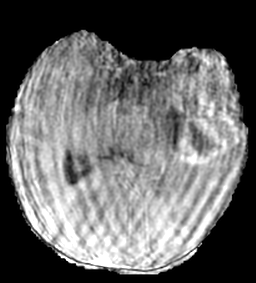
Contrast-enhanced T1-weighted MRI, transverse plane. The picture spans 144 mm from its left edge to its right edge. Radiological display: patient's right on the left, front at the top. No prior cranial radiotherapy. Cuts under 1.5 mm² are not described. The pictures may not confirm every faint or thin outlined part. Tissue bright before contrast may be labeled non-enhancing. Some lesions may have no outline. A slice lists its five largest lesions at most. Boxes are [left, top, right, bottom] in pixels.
Postoperative cavity in the left temporal lobe, 25 × 19 mm. Position: box [197, 70, 230, 115]. There is enhancing tissue at the cavity margin in the left cerebral hemisphere, measuring 38 × 32 mm. It is partly non-enhancing. Location in the picture: box [178, 102, 239, 167].